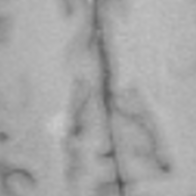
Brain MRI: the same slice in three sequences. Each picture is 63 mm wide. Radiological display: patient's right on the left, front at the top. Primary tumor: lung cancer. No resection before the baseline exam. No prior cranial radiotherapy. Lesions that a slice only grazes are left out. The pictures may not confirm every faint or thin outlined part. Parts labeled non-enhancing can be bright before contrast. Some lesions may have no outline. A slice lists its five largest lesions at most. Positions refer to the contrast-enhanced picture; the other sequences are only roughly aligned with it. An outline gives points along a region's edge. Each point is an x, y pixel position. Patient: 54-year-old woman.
Pre-contrast T1-weighted image.
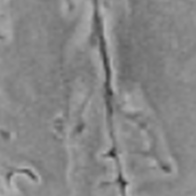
T2 FLAIR image.
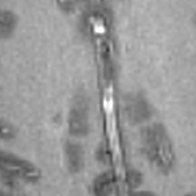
Contrast-enhanced T1-weighted image.
There is a metastasis in the right frontoparietal region, measuring 9 × 8 mm. It has a part labeled non-enhancing. There is no edema around it at this level. Position: outline (59, 112) (67, 118) (67, 129) (58, 141) (47, 137) (45, 120).